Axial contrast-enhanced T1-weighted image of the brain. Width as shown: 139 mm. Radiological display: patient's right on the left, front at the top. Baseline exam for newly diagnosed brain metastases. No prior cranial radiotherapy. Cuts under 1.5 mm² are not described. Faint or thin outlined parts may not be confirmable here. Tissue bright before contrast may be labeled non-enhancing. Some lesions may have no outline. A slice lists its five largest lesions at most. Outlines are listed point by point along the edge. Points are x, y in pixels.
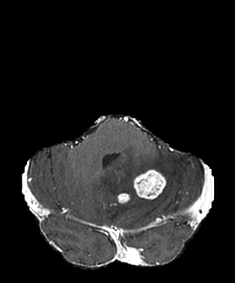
- Two metastases lie at this level.
- There is a metastasis in the cerebellum near the midline, measuring 9 × 8 mm. In the picture: outline (120, 193) (128, 193) (131, 200) (123, 205) (119, 204) (117, 202) (117, 195).
- An enhancing lesion in the left cerebellar hemisphere measures 21 × 19 mm. Location in the picture: outline (149, 169) (158, 170) (167, 179) (163, 193) (155, 200) (139, 198) (132, 187) (135, 177).